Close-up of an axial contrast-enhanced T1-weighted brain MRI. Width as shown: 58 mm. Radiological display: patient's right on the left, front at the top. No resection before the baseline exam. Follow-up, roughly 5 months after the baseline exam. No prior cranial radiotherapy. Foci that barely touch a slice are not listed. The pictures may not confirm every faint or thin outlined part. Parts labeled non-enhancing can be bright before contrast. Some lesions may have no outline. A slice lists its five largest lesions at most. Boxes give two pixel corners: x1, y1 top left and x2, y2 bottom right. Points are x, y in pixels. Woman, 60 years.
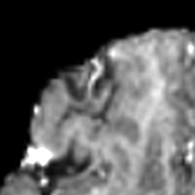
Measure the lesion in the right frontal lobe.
About 4 mm.
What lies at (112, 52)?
An enhancing nodule in the right frontal lobe measures 4 mm.
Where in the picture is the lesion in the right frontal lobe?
Box x1=107 y1=48 x2=119 y2=57.